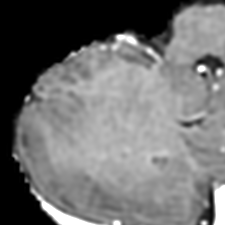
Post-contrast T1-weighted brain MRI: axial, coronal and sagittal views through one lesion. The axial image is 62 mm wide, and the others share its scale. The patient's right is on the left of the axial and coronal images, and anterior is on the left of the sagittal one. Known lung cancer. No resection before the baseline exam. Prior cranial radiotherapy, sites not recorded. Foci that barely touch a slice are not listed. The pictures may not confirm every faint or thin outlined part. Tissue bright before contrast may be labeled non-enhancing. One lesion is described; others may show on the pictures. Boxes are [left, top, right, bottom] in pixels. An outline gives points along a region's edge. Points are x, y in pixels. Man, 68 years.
Axial: 8 × 6 mm, faint, outline 161,147 166,147 169,154 165,157 156,157 153,159 153,161 157,165 157,172 153,172 145,165 144,154 146,152 155,152.
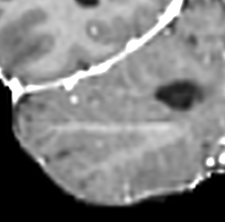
Coronal: 6 × 4 mm, outline 155,121 159,122 162,126 169,127 167,134 161,135 158,134 157,132 153,129 147,129 146,127 149,127 152,123.
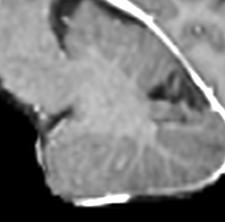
Sagittal: 4 mm, faint, box [147, 122, 156, 134].
Findings: There is enhancement along the surgical cavity in the right cerebellar hemisphere. It extends over 8 mm in the axial plane and 4 mm in height; volume 0.04 mL.